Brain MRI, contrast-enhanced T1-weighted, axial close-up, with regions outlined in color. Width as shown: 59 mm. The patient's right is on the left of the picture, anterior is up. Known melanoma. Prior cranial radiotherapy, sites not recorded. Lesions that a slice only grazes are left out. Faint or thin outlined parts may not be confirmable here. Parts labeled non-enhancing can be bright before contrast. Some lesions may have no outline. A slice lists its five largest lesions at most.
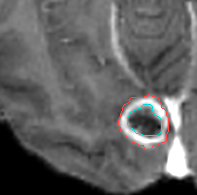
Red: tumor; cyan: non-enhancing core.
- Near the tentorium on the right there is an enhancing lesion, 16 × 15 mm. A rim of enhancement surrounds a non-enhancing core.